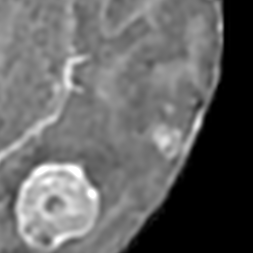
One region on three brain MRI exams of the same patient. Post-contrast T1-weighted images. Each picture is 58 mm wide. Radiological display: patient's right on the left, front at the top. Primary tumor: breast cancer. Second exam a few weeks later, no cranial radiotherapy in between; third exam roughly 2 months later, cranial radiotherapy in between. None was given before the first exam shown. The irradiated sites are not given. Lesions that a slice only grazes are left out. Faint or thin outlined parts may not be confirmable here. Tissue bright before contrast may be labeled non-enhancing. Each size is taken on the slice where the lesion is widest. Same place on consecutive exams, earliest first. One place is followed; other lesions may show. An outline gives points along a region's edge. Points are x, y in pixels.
First exam: 7 × 7 mm, 0.14 mL, outline 157,125 176,128 181,134 174,149 165,153 153,143 152,133.
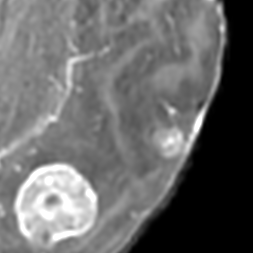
Second exam: 9 × 7 mm, 0.18 mL, outline 173,125 182,130 187,144 182,153 164,156 153,143 153,132.
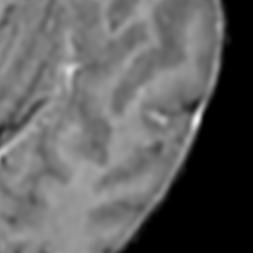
Third exam: no lesion outlined at this place.
A lesion in the left temporo-occipital region is followed. On the second exam, it measures 9 mm, previously 7 mm (volume 0.14 to 0.18 mL). On the third exam, it is no longer outlined (previously 9 mm).